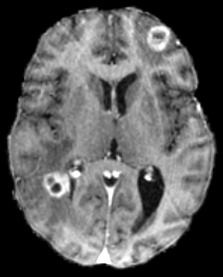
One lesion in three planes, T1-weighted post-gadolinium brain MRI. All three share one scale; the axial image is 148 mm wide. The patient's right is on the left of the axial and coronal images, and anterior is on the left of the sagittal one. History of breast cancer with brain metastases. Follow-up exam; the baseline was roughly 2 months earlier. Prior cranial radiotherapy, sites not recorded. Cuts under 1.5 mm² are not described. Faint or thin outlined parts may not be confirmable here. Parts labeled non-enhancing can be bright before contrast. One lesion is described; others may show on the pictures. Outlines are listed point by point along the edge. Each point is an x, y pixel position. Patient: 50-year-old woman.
Axial: 8 × 7 mm, outline 190,116 198,120 196,127 188,127.
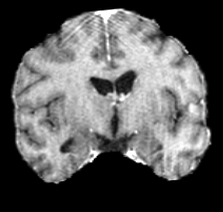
Coronal: 7 × 6 mm, outline 190,103 193,103 197,107 197,111 194,113 190,113 189,111.
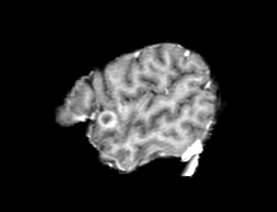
Sagittal: 9 × 7 mm, outline 117,102 120,102 122,106 126,106 128,111 126,113 119,113 117,111.
There is a metastasis in the left frontotemporal region. Overall size: 8 × 7 mm axially, 7 mm craniocaudally; volume 0.13 mL.